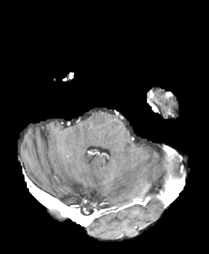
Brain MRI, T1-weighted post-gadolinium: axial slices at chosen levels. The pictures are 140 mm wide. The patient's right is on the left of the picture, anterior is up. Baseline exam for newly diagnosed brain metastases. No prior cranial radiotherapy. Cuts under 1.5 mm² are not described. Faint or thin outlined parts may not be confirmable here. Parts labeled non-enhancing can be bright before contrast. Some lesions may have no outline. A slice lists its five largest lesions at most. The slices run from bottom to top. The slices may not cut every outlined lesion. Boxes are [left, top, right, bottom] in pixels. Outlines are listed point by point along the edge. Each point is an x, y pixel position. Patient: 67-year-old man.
Slice 1: No lesion marked on this slice.
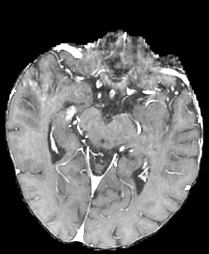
Slice 2: No metastasis recorded here.
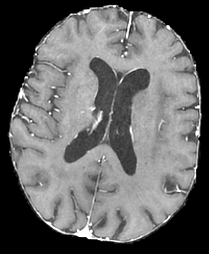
Slice 3: No metastasis recorded here.
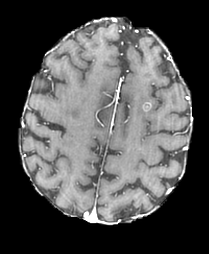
Slice 4: Lesion in the left frontal lobe, 9 × 7 mm, box [142, 102, 152, 112].
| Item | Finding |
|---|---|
| Metastasis | single, 9 × 7 mm in the left frontal lobe, 0.22 mL |